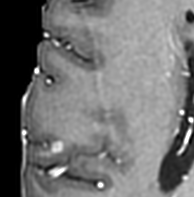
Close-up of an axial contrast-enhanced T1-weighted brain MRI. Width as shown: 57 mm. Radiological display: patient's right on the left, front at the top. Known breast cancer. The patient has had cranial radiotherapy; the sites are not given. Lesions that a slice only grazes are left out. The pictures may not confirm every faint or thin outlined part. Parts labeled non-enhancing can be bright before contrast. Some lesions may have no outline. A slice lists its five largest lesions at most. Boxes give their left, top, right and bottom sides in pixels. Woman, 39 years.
An enhancing metastasis in the right parietal lobe measures 5 mm. Location in the picture: box left=51, top=140, right=63, bottom=153.